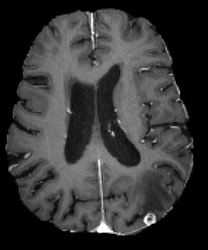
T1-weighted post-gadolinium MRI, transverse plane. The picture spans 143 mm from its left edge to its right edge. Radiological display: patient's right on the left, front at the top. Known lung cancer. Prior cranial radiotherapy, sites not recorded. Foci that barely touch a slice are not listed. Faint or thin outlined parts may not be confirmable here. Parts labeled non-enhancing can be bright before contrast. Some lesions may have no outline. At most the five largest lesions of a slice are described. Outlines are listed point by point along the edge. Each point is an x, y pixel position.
- An enhancing lesion in the left parieto-occipital region measures 11 × 10 mm. Its center does not enhance. Position: outline 149,211 156,215 157,221 155,224 151,225 149,227 143,223 143,217.